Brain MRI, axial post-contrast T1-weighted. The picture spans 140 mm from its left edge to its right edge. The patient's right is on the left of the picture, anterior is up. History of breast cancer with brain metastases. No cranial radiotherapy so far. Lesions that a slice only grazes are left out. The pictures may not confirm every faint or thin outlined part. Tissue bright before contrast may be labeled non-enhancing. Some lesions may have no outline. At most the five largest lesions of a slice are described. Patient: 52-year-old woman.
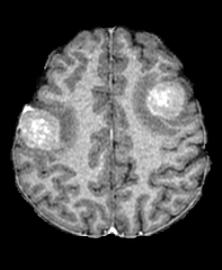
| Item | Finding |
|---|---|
| Lesions on this slice | 2 |
| Lesion 1 | metastasis in the right frontoparietal region, 32 × 27 mm |
| Lesion 2 | enhancing metastasis in the left frontal lobe, 27 × 26 mm |